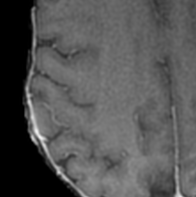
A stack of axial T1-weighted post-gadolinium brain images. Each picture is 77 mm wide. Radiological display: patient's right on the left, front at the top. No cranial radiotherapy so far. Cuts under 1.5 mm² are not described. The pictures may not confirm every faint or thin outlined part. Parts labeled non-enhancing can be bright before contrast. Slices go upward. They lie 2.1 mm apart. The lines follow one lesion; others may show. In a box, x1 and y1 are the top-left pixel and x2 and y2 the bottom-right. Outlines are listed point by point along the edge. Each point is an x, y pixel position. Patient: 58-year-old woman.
Slice 1: the lesion has no outline here.
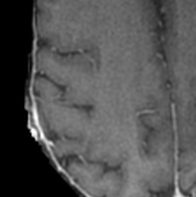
Slice 2: 20 mm long and up to 5 mm thick, outline 30,101 37,103 37,119 46,138 54,143 50,148 42,146 39,132 38,141 28,129.
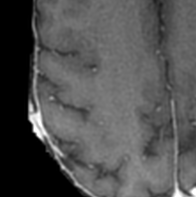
Slice 3: 28 mm long and up to 5 mm thick, outline 34,78 37,80 35,87 41,108 42,125 46,130 53,145 51,146 45,139 44,140 44,144 42,141 37,138 33,132 33,125 30,122 28,104 33,105 35,114 37,111 37,106 33,98.
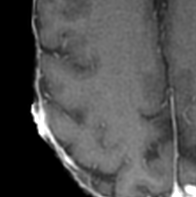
Slice 4: 21 mm long and up to 5 mm thick, outline 33,103 38,106 42,105 46,114 44,122 50,133 55,137 60,146 59,149 54,147 49,139 43,140 37,133 37,126 33,121 31,111.
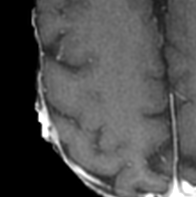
Slice 5: 16 × 7 mm, box x1=38 y1=105 x2=58 y2=143.
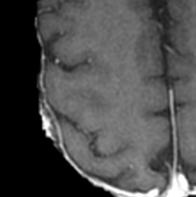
Slice 6: 12 mm long and up to 4 mm thick, box x1=41 y1=111 x2=55 y2=140.
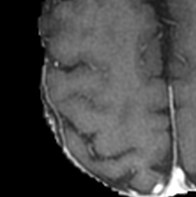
Slice 7: 2 mm, box x1=51 y1=127 x2=54 y2=132.
There is a sheet-like enhancing lesion over the right parietal region. It extends over 28 mm in the axial plane and 13 mm in height; volume 0.66 mL.